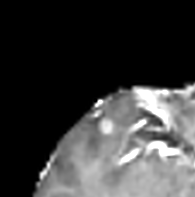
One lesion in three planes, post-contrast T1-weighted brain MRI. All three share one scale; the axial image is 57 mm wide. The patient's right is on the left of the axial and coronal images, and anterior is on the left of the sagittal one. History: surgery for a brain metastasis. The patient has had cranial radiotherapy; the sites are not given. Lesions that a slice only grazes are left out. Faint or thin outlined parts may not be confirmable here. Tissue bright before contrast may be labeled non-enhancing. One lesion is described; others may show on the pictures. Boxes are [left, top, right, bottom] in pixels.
Axial: 6 × 6 mm, box [97, 117, 115, 134].
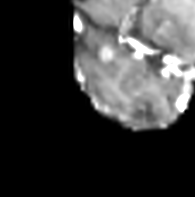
Coronal: 7 × 5 mm, box [97, 42, 115, 64].
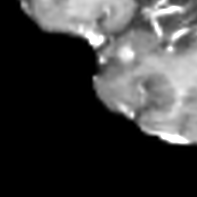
Sagittal: 7 × 6 mm, box [117, 42, 134, 64].
The images show an enhancing lesion in the right temporal lobe. It measures 6 × 6 mm in the axial plane and 6 mm in total height, with a volume of 0.08 mL.